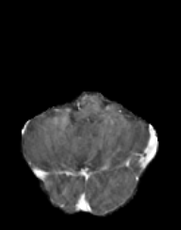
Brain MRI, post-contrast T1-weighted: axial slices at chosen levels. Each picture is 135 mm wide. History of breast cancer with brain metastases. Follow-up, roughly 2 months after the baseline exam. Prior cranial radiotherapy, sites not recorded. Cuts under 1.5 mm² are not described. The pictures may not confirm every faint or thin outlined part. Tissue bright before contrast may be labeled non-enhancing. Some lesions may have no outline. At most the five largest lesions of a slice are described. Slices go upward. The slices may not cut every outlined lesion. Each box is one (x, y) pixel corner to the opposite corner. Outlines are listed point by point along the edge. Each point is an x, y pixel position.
Slice 1: No metastasis recorded here.
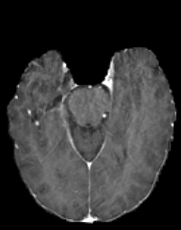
Slice 2: No metastasis recorded here.
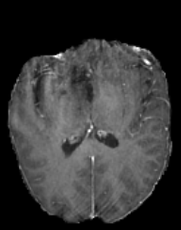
Slice 3: No lesion marked on this slice.
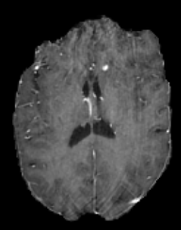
Slice 4: Enhancing lesion in the left cerebral hemisphere, 6 × 5 mm, box (101, 65) to (109, 72).
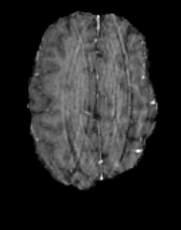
Slice 5: No lesion marked on this slice.
A single metastasis is outlined in the left cerebral hemisphere: 6 × 5 mm, 0.10 mL.